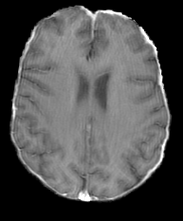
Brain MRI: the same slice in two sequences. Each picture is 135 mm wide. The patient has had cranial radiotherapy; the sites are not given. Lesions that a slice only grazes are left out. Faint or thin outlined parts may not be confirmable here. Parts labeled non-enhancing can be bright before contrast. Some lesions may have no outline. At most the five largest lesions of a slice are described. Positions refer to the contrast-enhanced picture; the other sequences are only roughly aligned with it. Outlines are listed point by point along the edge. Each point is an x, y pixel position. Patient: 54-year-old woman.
Post-contrast T1-weighted image.
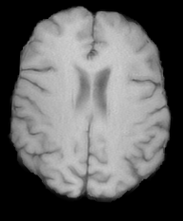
Unenhanced T1-weighted image.
- Two lesions are outlined on this slice.
- A sheet-like enhancing lesion, 126 mm long and up to 4 mm thick, lies over the right cerebral hemisphere. Location in the picture: outline (35, 27) (36, 39) (34, 41) (32, 40) (30, 43) (29, 53) (22, 65) (20, 75) (20, 91) (17, 99) (15, 125) (13, 128) (14, 137) (15, 141) (22, 150) (22, 156) (25, 161) (48, 183) (64, 195) (59, 195) (51, 191) (30, 172) (18, 157) (18, 151) (10, 135) (10, 125) (12, 122) (12, 99) (14, 95) (15, 82) (18, 78) (20, 57) (22, 56) (25, 45) (31, 36) (31, 31).
- Over the left cerebral hemisphere there is a sheet-like enhancing lesion, 145 mm from end to end in four parts. Location in the picture: largest parts at outline (98, 10) (112, 10) (115, 12) (121, 12) (124, 15) (126, 15) (127, 17) (129, 17) (126, 19) (123, 17) (119, 17) (117, 15) (115, 15) (114, 17) (112, 17) (110, 14) (102, 13) (101, 12) (100, 12) (98, 14) (97, 18) (94, 15) (96, 11) and outline (157, 62) (160, 64) (162, 82) (164, 85) (164, 92) (170, 113) (168, 129) (169, 138) (164, 147) (164, 155) (162, 162) (138, 188) (135, 188) (129, 193) (126, 193) (122, 197) (106, 200) (107, 197) (120, 195) (122, 192) (125, 192) (135, 186) (158, 162) (160, 157) (159, 149) (162, 147) (164, 136) (166, 134) (165, 127) (167, 125) (167, 111) (165, 105) (164, 108) (162, 91) (157, 84) (158, 73) and outline (138, 27) (142, 27) (150, 40) (153, 41) (153, 43) (158, 51) (158, 59) (155, 58) (153, 54) (153, 48) (143, 41) (142, 34) (140, 33).